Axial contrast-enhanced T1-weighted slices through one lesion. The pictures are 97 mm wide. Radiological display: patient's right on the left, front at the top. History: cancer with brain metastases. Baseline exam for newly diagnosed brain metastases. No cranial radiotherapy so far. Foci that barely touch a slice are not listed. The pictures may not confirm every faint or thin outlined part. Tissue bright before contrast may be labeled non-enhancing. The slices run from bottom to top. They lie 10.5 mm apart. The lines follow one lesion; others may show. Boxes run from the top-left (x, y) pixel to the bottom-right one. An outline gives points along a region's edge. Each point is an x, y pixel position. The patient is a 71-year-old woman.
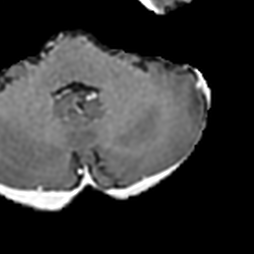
Slice 1: the lesion has no outline here.
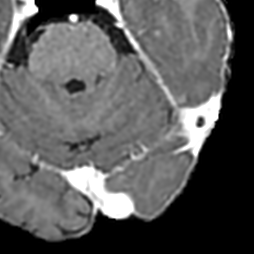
Slice 2: 28 × 5 mm, faint, outline 195,162 196,164 193,172 189,176 189,179 183,191 178,195 174,202 172,202 165,211 162,212 154,220 149,220 156,211 158,211 161,207 163,207 165,203 174,195 178,189 180,182 183,179 183,176 188,166.
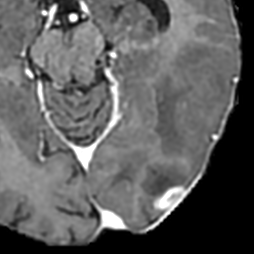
Slice 3: 33 × 9 mm, outline 203,165 206,165 206,173 202,176 202,179 187,195 183,202 180,203 178,207 160,223 159,226 149,230 150,226 164,214 161,211 156,211 152,207 153,201 164,188 172,183 182,183 187,189 195,180.
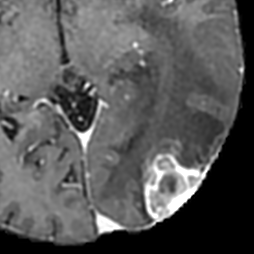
Slice 4: 38 × 24 mm, box (142, 137) to (215, 230).
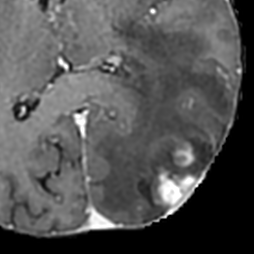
Slice 5: 42 × 24 mm in three parts, parts at box (150, 135) to (211, 222) and box (211, 157) to (215, 163) and outline 226,138 226,142 222,147 222,149 220,149 220,144.
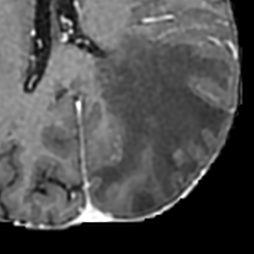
Slice 6: 42 × 16 mm in two parts, parts at outline 216,152 219,152 219,155 211,165 210,169 206,172 202,179 198,182 197,185 194,187 193,190 185,198 181,199 174,207 170,208 167,211 165,211 163,213 161,213 153,218 142,220 139,222 134,222 135,218 139,216 146,216 156,211 161,207 166,207 172,202 184,189 187,188 191,184 193,180 201,172 202,169 and box (174, 150) to (184, 162).
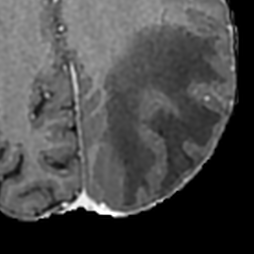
Slice 7: the lesion has no outline here.
The images show an enhancing mass in the left parieto-occipital region. It measures 42 × 24 mm in the axial plane and 54 mm in total height, with a volume of 12 mL. The non-enhancing core makes up 5% of its volume.